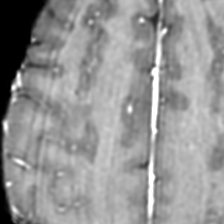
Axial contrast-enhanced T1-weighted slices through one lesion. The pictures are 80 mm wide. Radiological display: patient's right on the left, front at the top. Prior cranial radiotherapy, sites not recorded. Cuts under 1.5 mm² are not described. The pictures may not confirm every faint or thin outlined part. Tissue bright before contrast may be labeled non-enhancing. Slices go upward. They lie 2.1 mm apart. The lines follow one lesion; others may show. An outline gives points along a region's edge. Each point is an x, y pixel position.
Slice 1: the lesion has no outline here.
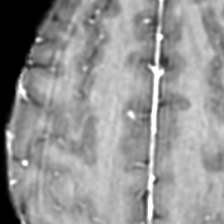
Slice 2: 7 × 4 mm, faint, outline 67,111 75,113 76,127 73,131 68,130 68,123 64,118.
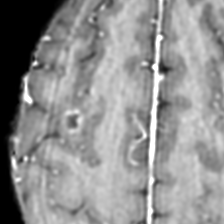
Slice 3: 11 × 10 mm, with a non-enhancing core, outline 71,104 87,116 77,135 67,135 60,126 60,112.
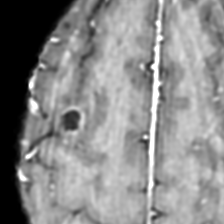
Slice 4: 13 × 11 mm, with a non-enhancing core, outline 72,103 82,106 86,112 86,122 84,130 77,137 65,137 60,134 56,118 64,106.
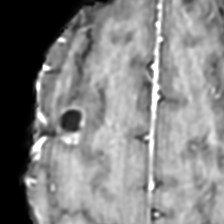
Slice 5: 16 × 12 mm, with a non-enhancing core, outline 72,102 86,108 86,126 80,129 79,145 67,145 60,140 54,119 62,107.
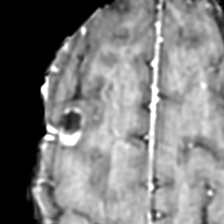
Slice 6: 13 × 12 mm, with a non-enhancing core, outline 68,105 80,106 86,116 86,124 81,127 85,136 75,141 57,136 60,127 55,115.
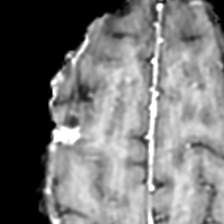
Slice 7: 11 × 10 mm, with a non-enhancing core, outline 65,107 68,113 75,109 84,116 84,124 80,132 75,135 61,133 54,120 55,115.
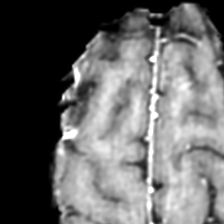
Slice 8: the lesion has no outline here.
Findings: There is a centrally non-enhancing metastasis in the right frontal lobe. It measures 16 × 12 mm in the axial plane and 12 mm in total height, with a volume of 1.0 mL. About 38% of the lesion does not enhance.